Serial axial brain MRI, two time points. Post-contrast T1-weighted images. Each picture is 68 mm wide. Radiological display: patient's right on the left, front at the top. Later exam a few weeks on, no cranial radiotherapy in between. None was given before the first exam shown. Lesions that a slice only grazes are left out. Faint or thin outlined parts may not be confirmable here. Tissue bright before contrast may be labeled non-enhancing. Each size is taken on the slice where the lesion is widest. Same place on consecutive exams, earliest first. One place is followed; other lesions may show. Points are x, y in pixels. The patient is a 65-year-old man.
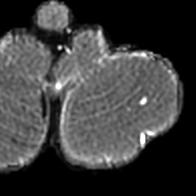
First exam: 4 mm, 0.01 mL, (143, 101).
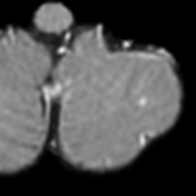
Second exam: 5 mm, 0.02 mL, (143, 99).
Target: a metastasis in the left cerebellar hemisphere. On the second exam, it measures 5 mm, previously 4 mm (volume 0.01 to 0.02 mL).